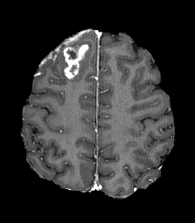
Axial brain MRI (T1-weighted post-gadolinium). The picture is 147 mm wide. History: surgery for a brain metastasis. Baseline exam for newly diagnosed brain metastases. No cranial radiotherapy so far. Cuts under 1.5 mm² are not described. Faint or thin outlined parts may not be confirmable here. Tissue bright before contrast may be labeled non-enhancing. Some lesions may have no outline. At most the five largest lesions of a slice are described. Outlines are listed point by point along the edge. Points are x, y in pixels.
- Postoperative cavity in the right frontal lobe, 14 × 8 mm. Position: parts at outline 74,63 77,64 75,73 73,75 67,75 64,69 68,70 69,73 and outline 69,50 70,51 74,51 77,54 78,54 79,55 79,58 79,59 81,57 83,57 83,60 82,60 81,61 79,61 76,59 75,60 68,60 68,58 70,56 69,55 68,55 68,54 67,53 67,51.
- In the right frontal lobe there is enhancement along the surgical cavity, 29 mm long and up to 8 mm thick. Location in the picture: outline 83,44 89,46 84,59 82,57 79,59 79,56 73,51 67,52 70,55 68,58 70,60 77,59 81,61 77,76 73,79 68,79 64,75 64,71 69,75 73,74 76,68 76,64 74,64 68,73 68,71 65,69 67,64 64,60 63,50 66,47 78,48.